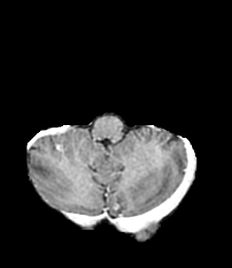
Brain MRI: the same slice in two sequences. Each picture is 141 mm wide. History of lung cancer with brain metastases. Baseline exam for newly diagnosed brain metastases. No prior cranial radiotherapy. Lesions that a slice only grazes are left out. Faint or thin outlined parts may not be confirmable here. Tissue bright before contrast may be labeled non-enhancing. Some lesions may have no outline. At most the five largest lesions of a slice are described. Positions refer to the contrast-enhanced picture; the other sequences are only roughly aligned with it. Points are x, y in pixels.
Post-contrast T1-weighted image.
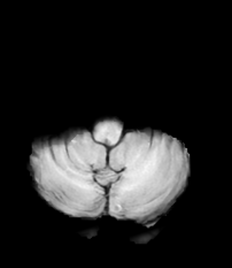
Unenhanced T1-weighted image.
{"lesions on this slice": 2, "lesion 1": "enhancing metastasis in the right cerebellar hemisphere, 6 × 5 mm; (58, 147)", "lesion 2": "enhancing nodule in the cerebellum near the midline, 6 × 5 mm; (116, 206)"}